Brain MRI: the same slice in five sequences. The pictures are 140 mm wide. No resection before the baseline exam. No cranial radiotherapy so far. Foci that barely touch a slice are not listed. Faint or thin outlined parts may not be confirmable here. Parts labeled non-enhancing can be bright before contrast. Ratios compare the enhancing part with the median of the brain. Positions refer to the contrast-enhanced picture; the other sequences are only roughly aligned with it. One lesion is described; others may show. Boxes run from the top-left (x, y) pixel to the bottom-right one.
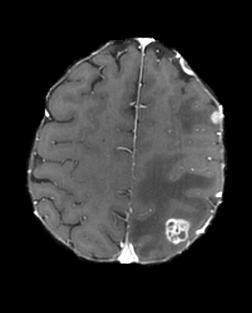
T1-weighted post-gadolinium image.
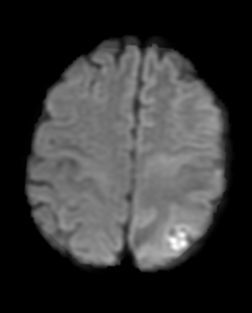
Diffusion-weighted image.
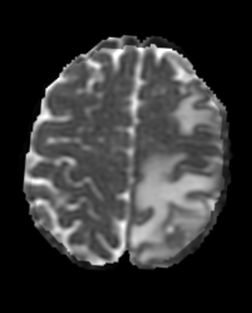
ADC map.
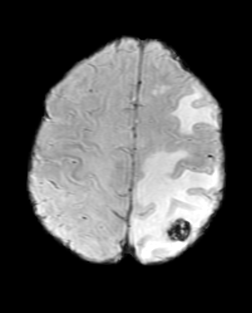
Susceptibility-weighted image.
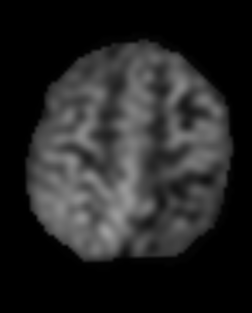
ASL perfusion image.
There is a metastatic lesion in the left parietal lobe, measuring 16 × 16 mm. Its center does not enhance. Position: box (164, 218) to (191, 245). The ADC of the enhancing part is about 1.5 times that of brain. The ASL signal of the enhancing part is about 0.8 times that of brain.